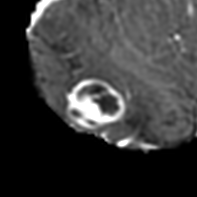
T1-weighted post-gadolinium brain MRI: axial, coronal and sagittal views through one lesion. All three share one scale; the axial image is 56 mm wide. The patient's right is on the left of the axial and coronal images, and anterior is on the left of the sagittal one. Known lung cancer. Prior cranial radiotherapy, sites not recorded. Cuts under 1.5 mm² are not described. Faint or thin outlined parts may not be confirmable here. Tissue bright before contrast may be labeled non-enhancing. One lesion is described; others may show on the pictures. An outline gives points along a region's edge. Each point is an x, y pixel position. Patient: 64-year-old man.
Axial: 18 × 15 mm, outline (83, 77) (102, 77) (117, 88) (128, 101) (124, 117) (92, 130) (74, 127) (64, 97).
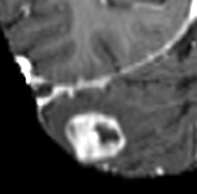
Coronal: 19 × 16 mm, outline (83, 112) (114, 115) (127, 133) (127, 150) (106, 161) (76, 161) (65, 129) (73, 115).
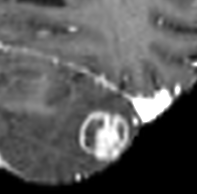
Sagittal: 16 × 16 mm, outline (91, 112) (120, 114) (127, 121) (127, 150) (116, 161) (98, 161) (78, 146) (78, 127).
Findings: There is an enhancing metastasis in the right cerebellar hemisphere. Overall size: 18 × 15 mm axially, 15 mm craniocaudally; volume 1.9 mL. About 20% of the lesion does not enhance.